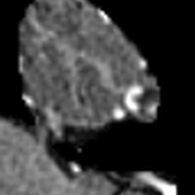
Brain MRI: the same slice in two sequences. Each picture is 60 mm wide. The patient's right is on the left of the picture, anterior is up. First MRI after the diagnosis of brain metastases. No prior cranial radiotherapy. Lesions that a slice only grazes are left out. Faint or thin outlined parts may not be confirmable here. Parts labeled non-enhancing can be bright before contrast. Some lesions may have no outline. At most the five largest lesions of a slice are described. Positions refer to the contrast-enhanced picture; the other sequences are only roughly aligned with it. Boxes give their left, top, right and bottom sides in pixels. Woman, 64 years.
T1-weighted post-gadolinium image.
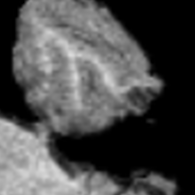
Pre-contrast T1-weighted image.
A thin, surface-based enhancing metastasis, 13 mm from end to end in two parts, lies over the left temporal region. In the picture: parts at box left=123, top=84, right=144, bottom=116 and box left=146, top=102, right=160, bottom=119.